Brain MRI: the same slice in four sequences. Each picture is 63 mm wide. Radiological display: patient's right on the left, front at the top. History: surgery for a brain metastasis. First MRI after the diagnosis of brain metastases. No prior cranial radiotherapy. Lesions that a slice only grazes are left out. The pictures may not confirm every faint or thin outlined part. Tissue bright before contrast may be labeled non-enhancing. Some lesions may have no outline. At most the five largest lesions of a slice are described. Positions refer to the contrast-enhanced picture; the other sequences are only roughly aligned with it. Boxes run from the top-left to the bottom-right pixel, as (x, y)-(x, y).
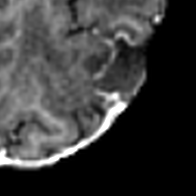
Contrast-enhanced T1-weighted image.
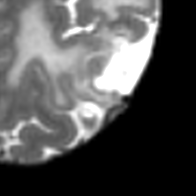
T2-weighted image.
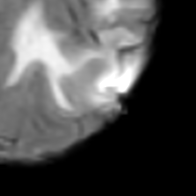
T2 FLAIR image.
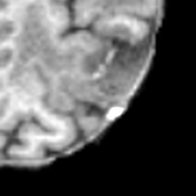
Pre-contrast T1-weighted image.
- A resection cavity of 22 × 17 mm lies in the left parietal lobe. T2/FLAIR-bright signal of 53 × 43 mm, edema or treatment change, borders it. Position: box (97, 34)-(152, 95).
- Enhancement along the surgical cavity, 8 × 4 mm, lies in the left parieto-occipital region. The bright signal around the cavity reaches it. In the picture: box (97, 88)-(119, 102).